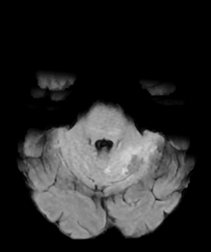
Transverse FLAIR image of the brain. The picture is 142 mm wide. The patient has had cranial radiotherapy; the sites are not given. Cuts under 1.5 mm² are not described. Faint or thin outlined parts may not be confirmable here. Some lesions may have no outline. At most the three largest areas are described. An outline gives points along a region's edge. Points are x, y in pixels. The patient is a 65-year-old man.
Findings: Bright signal of 32 × 18 mm borders the surgical cavity in the left cerebellar hemisphere. Extent of the bright signal: outline 139,145 147,148 148,160 144,167 144,161 139,156 131,155 130,160 125,168 127,172 125,175 121,175 119,173 114,171 111,173 105,172 106,167 113,165 118,160 119,155 124,149 128,146 138,146.
Impression: Perilesional edema or treatment change.